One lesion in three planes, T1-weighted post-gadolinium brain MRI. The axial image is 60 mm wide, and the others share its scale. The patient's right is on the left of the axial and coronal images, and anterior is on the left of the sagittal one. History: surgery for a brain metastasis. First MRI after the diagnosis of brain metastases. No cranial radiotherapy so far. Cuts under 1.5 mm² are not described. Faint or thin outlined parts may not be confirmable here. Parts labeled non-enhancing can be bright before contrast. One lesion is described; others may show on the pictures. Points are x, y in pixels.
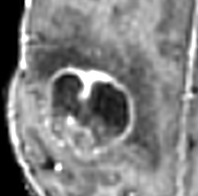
Axial: 31 × 30 mm, (87, 112).
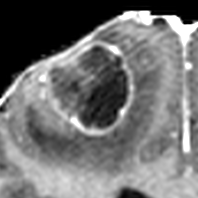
Coronal: 30 × 29 mm, (92, 87).
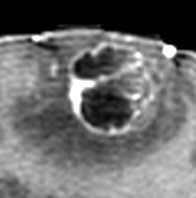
Sagittal: 30 × 28 mm, (110, 87).
There is a centrally non-enhancing metastasis in the right frontoparietal region. Overall size: 31 × 30 mm axially, 29 mm craniocaudally; volume 11 mL. About 46% of the lesion does not enhance.